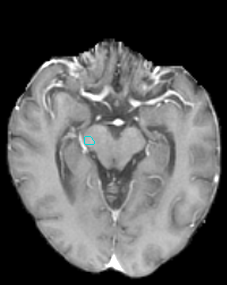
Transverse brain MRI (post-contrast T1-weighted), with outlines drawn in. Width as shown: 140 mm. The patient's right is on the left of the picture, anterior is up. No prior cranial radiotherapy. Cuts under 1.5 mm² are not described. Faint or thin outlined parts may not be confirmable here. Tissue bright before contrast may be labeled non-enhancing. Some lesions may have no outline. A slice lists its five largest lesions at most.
Cyan: tumor.
A faint lesion on the right measures 7 × 5 mm.